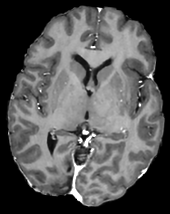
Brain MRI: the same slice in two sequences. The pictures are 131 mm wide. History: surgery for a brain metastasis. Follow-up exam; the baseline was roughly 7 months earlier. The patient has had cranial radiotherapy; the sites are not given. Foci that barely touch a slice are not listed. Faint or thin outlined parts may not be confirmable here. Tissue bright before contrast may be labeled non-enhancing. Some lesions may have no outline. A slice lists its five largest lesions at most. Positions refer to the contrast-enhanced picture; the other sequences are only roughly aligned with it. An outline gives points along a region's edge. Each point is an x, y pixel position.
T1-weighted post-gadolinium image.
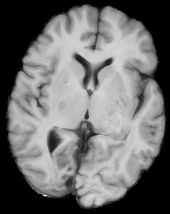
Pre-contrast T1-weighted image.
- A resection cavity of 16 × 9 mm lies near the tentorium on the right. Position: outline 68,178 73,178 72,190 71,193 66,196 63,196 62,195 62,191 64,189 63,183.